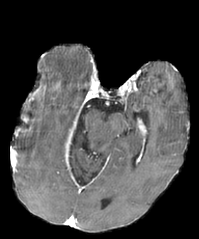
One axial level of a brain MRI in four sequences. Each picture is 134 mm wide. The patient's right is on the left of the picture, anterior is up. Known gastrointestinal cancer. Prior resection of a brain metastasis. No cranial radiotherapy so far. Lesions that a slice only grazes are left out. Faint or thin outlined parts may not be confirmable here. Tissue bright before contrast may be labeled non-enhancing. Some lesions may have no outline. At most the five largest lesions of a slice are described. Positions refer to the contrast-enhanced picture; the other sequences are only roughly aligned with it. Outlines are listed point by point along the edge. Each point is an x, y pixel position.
Contrast-enhanced T1-weighted image.
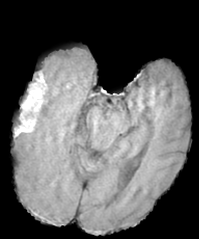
Unenhanced T1-weighted image.
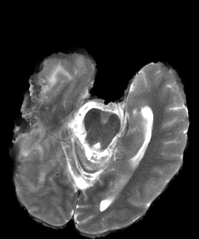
T2-weighted image.
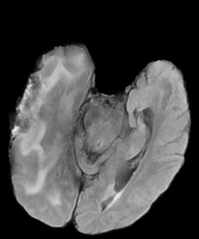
T2 FLAIR image.
- Postoperative cavity in the right temporal lobe, 49 × 13 mm. T2/FLAIR-bright signal of 26 × 19 mm, edema or treatment change, borders it. Position: outline 39,71 44,74 43,77 47,84 47,90 43,96 44,102 37,118 37,123 33,128 33,131 28,133 22,132 14,138 14,129 19,127 22,123 19,120 22,111 21,108 35,84 36,77 39,77 37,75.